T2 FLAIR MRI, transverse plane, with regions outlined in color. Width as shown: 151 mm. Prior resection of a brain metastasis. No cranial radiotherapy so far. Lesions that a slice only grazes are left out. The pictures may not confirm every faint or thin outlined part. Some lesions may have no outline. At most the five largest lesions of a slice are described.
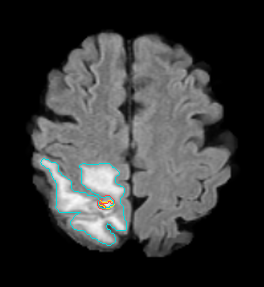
Red: tumor; yellow: surgical cavity; cyan: edema.
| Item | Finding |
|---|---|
| Cavity | in the right frontoparietal region, 9 × 4 mm, edema 63 × 41 mm |
| Lesion 1 | outlined tumor tissue in the right frontoparietal region, 10 × 7 mm in two parts, within the edema around the cavity |